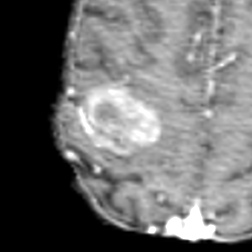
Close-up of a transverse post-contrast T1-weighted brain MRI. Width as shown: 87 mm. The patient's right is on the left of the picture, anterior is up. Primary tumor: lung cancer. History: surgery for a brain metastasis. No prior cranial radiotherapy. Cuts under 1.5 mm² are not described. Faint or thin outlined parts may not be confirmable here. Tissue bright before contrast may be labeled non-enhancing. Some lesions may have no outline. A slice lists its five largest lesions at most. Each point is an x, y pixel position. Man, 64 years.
{"lesion 1": "metastasis in the right frontoparietal region, 31 × 24 mm, with a part labeled non-enhancing; (117, 122)"}